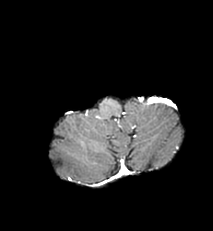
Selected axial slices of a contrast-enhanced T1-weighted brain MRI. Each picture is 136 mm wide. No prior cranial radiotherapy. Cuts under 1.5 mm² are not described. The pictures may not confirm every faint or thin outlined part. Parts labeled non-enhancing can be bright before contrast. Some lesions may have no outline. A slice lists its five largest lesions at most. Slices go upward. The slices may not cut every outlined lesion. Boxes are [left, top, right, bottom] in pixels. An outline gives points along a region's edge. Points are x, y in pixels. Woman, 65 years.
Slice 1: No lesion marked on this slice.
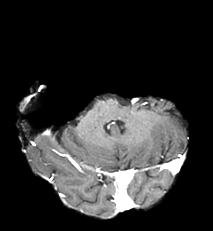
Slice 2: No metastasis recorded here.
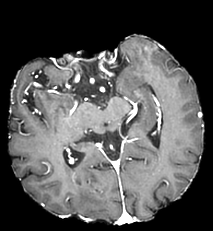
Slice 3: Enhancing tissue at the cavity margin in the right parieto-occipital region, 6 × 3 mm, box [72, 172, 76, 182].
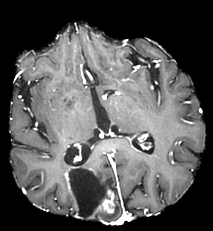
Slice 4: Enhancement along the surgical cavity in the right parieto-occipital region, 41 × 18 mm in three parts, parts at outline 69,168 70,171 68,174 68,177 71,190 68,189 68,182 64,175 64,172 and box [71, 166, 79, 168] and box [98, 189, 115, 214]; surgical cavity in the right parieto-occipital region, 35 × 28 mm; box [68, 166, 111, 219].
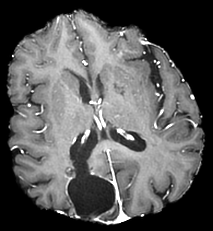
Slice 5: Enhancing tissue at the cavity margin in the right parieto-occipital region, 20 × 6 mm in three parts, parts at box [66, 183, 68, 189] and box [68, 177, 72, 182] and box [91, 173, 94, 175]; surgical cavity in the right parieto-occipital region, 39 × 30 mm; box [68, 161, 116, 219].
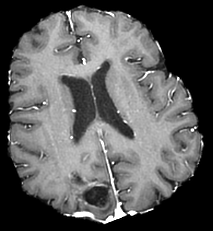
Slice 6: Enhancement along the surgical cavity in the right parietal lobe, 5 × 2 mm in two parts, parts at box [92, 183, 95, 185] and box [96, 185, 100, 186]; surgical cavity in the right parieto-occipital region, 28 × 16 mm; box [75, 176, 109, 208].
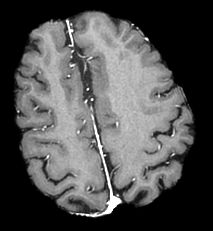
Slice 7: No lesion marked on this slice.
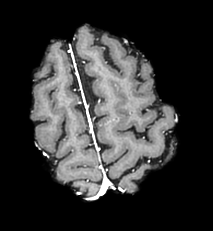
Slice 8: No metastasis is outlined at this level.
Surgical cavity in the right parieto-occipital region, 40 × 30 mm, with 1.7 mL of enhancing tissue at its margin.